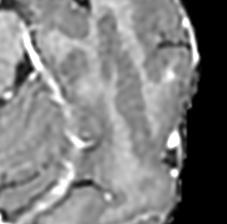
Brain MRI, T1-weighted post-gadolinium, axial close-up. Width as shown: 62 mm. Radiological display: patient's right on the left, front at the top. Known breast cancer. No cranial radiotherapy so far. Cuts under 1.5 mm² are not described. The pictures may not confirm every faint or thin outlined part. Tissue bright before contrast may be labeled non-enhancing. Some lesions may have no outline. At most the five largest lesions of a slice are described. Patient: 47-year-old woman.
- An enhancing nodule in the left temporal lobe measures 5 × 4 mm.